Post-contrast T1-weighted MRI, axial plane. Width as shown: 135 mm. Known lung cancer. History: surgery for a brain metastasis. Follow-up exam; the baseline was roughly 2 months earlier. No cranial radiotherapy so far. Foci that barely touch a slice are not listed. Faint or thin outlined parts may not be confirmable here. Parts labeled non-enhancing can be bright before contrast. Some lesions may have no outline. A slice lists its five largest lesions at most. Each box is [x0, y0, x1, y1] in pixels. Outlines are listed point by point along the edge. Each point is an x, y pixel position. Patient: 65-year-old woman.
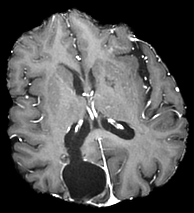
{"cavity": "in the right parieto-occipital region, 40 × 30 mm; outline 69,148 80,148 85,161 93,161 104,168 106,189 95,199 76,202 70,198 62,180", "lesion 1": "enhancing tissue at the cavity margin in the right parieto-occipital region, 21 × 6 mm in three parts; parts at box [60, 170, 62, 174] and box [63, 163, 66, 168] and box [84, 159, 87, 161]"}